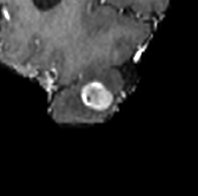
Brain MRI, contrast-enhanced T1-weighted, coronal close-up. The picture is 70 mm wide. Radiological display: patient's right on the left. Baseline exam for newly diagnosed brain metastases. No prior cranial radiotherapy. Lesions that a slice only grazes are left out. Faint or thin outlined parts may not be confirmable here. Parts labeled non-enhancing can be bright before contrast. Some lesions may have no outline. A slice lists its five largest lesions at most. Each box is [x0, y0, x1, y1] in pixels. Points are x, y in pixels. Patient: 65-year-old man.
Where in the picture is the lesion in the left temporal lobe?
Box [81, 79, 112, 111].
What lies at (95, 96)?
A metastasis, 12 × 10 mm, lies in the left temporal lobe.
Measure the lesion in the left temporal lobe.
About 12 × 10 mm.